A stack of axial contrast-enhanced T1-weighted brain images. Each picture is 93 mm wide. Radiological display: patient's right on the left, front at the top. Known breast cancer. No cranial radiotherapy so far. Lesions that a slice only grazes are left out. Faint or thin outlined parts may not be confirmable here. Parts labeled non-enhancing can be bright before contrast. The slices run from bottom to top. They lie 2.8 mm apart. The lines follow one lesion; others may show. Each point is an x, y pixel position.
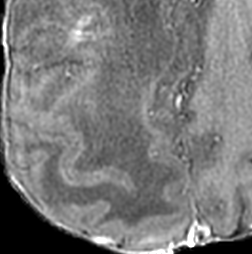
Slice 1: the lesion has no outline here.
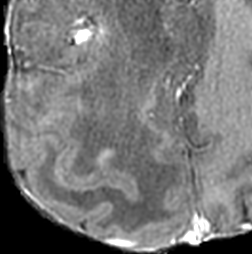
Slice 2: 10 × 8 mm, (104, 158).
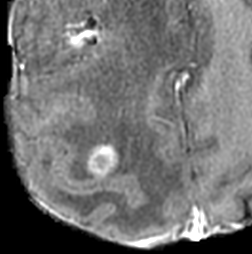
Slice 3: 15 × 12 mm, (102, 159).
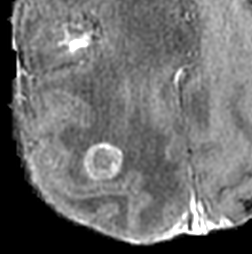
Slice 4: 17 × 16 mm, (102, 161).
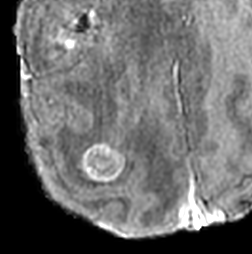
Slice 5: 18 × 16 mm, (102, 161).
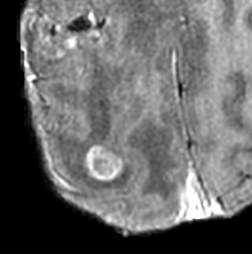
Slice 6: 16 × 14 mm, (101, 164).
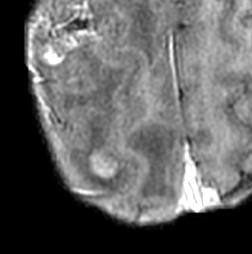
Slice 7: 13 × 10 mm, (104, 166).
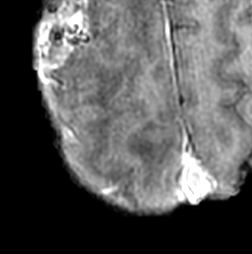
Slice 8: the lesion has no outline here.
{"lesion": "metastasis in the right frontoparietal region", "size": "18 × 16 mm axial, 17 mm high, 2.3 mL"}